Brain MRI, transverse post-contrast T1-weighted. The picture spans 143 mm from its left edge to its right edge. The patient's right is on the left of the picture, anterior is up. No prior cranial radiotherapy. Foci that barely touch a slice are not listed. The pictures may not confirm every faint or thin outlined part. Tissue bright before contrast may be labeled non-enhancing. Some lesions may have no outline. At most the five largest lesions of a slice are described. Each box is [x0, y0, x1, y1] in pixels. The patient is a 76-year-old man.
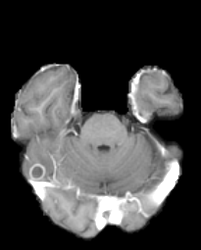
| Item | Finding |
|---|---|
| Lesion 1 | centrally non-enhancing metastasis in the right temporal lobe, 14 × 13 mm, rim-enhancing; box [29, 164, 46, 181] |